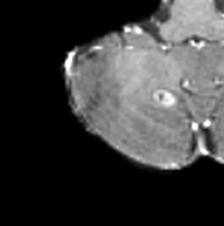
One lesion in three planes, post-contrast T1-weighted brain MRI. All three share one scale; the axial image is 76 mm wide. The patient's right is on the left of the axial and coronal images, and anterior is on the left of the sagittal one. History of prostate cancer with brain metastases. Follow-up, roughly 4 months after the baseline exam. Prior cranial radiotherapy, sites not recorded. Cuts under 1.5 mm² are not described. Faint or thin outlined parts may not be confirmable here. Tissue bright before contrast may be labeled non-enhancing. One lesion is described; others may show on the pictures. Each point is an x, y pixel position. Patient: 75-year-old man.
Axial: 9 × 8 mm, (162, 96).
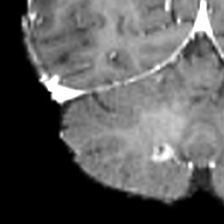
Coronal: 11 × 8 mm, (165, 152).
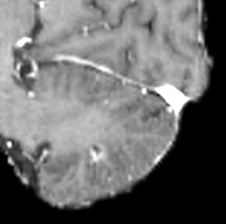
Sagittal: 9 × 7 mm, (97, 153).
Findings: The images show a ring-enhancing metastasis in the right cerebellar hemisphere. It measures 9 × 8 mm in the axial plane and 9 mm in total height, with a volume of 0.21 mL. About 32% of the lesion does not enhance.